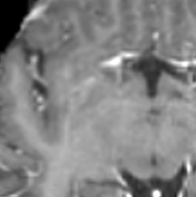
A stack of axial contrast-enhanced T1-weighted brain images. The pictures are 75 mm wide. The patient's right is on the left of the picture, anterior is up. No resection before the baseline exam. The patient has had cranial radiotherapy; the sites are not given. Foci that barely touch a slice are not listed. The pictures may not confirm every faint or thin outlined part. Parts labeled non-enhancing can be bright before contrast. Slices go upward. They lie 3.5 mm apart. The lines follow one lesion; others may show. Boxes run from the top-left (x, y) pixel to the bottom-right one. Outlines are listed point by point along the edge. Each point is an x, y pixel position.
Slice 1: the lesion has no outline here.
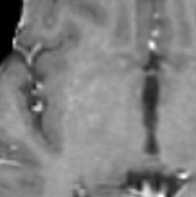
Slice 2: 4 mm, with a part labeled non-enhancing, box (56, 80) to (61, 91).
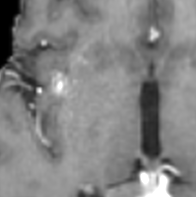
Slice 3: 9 × 7 mm, with a part labeled non-enhancing, outline 56,72 67,76 67,92 64,95 56,95 52,91 52,76.
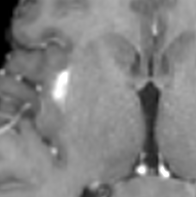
Slice 4: 18 × 8 mm, with a part labeled non-enhancing, outline 68,67 72,67 73,72 71,86 67,90 64,113 56,108 52,98 52,81 56,73.
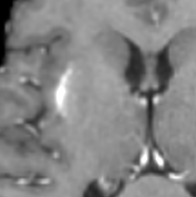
Slice 5: 22 × 7 mm, with a part labeled non-enhancing, outline 69,61 73,63 73,75 67,88 67,116 62,118 54,112 54,86.
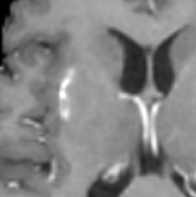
Slice 6: 22 × 8 mm, outline 68,67 74,67 75,69 75,78 71,87 71,121 62,122 56,112 56,104 60,101 56,93 60,90 60,80.
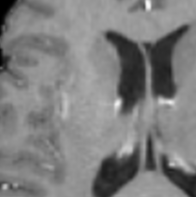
Slice 7: 10 × 4 mm, faint, outline 63,92 67,93 67,101 70,104 67,108 70,111 67,118 61,116 61,94.
- The images show an enhancing metastasis in the right subinsular region.
- It measures 22 × 8 mm in the axial plane and 18 mm in total height, with a volume of 1.2 mL.
- The part labeled non-enhancing makes up 17% of its volume.